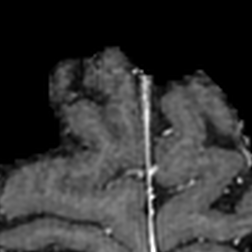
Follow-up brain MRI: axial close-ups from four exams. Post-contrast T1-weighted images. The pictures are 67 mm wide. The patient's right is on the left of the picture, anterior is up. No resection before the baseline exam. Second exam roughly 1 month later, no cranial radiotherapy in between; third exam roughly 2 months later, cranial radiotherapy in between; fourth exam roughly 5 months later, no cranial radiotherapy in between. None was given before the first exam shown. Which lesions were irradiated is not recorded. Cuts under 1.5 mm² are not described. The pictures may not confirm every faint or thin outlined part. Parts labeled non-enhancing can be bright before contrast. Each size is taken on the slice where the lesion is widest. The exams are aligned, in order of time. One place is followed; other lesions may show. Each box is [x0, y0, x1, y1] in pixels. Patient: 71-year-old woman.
First exam: no lesion outlined at this place.
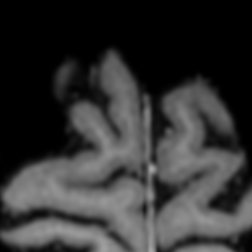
Second exam: no lesion outlined at this place.
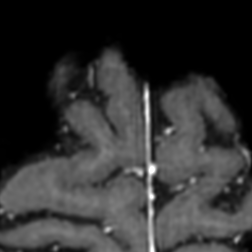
Third exam: no lesion outlined at this place.
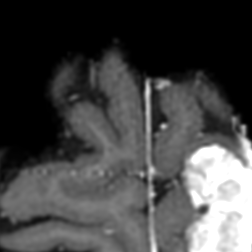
Fourth exam: 5 mm, 0.02 mL, box [154, 78, 169, 88].
{"lesion": "lesion at the surface of the paramedian frontal region", "second exam": "has no outline yet", "third exam": "has no outline yet", "fourth exam": "was not there before and measures 5 mm"}